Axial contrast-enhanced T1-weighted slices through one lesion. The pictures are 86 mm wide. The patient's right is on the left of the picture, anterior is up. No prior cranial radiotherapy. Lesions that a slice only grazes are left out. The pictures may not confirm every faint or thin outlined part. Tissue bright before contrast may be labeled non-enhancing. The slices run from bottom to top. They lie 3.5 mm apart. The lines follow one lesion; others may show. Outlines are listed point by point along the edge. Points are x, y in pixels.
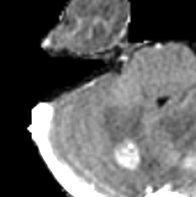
Slice 1: the lesion has no outline here.
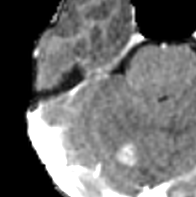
Slice 2: the lesion has no outline here.
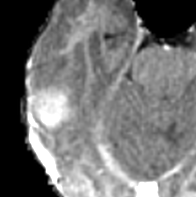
Slice 3: 20 × 19 mm, with a part labeled non-enhancing, outline 48,86 67,91 72,101 72,120 57,129 44,128 38,121 32,99 35,91.
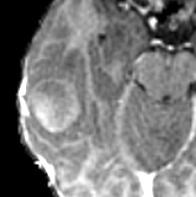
Slice 4: 24 × 21 mm, with a part labeled non-enhancing, outline 39,81 63,81 73,86 78,98 78,118 60,133 48,133 36,122 30,96.
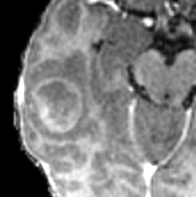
Slice 5: 26 × 22 mm, with a part labeled non-enhancing, outline 49,76 68,81 80,92 83,108 78,122 67,133 53,134 43,129 31,108 32,89.
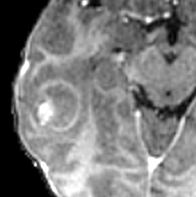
Slice 6: 25 × 21 mm, with a part labeled non-enhancing, outline 49,78 66,80 81,96 79,121 65,134 37,127 35,92.
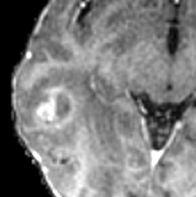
Slice 7: 22 × 18 mm, with a part labeled non-enhancing, outline 61,84 73,92 78,111 73,121 62,129 41,129 35,121 35,108 46,99 44,89.
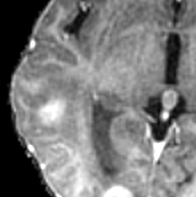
Slice 8: 15 × 11 mm, outline 52,97 63,97 67,101 67,113 64,115 62,121 45,125 38,121 36,110.
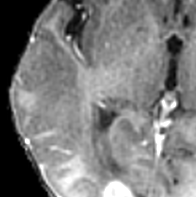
Slice 9: the lesion has no outline here.
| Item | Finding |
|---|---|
| Lesion | lesion in the right temporal lobe |
| Size | 26 × 22 mm axial, 24 mm high, 6.4 mL |
| Part labeled non-enhancing | 66% |